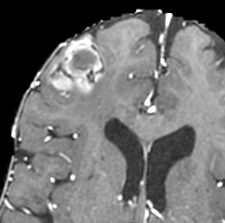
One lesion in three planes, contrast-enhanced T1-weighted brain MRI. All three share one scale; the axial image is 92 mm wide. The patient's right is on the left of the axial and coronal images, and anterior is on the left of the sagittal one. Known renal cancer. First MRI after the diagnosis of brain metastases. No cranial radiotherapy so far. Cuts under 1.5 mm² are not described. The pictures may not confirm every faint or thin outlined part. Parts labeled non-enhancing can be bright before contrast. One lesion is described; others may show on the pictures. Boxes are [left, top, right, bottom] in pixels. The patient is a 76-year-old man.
Axial: 26 × 21 mm, box [46, 35, 106, 94].
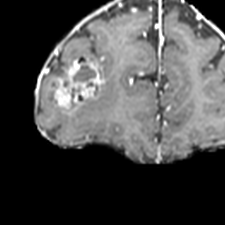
Coronal: 27 × 19 mm, box [45, 55, 106, 115].
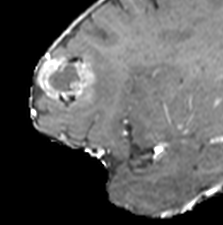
Sagittal: 27 × 23 mm, box [36, 55, 96, 109].
The images show a metastatic lesion in the right frontal lobe. It measures 26 × 21 mm in the axial plane and 25 mm in total height, with a volume of 5.8 mL. The part labeled non-enhancing makes up 36% of its volume.